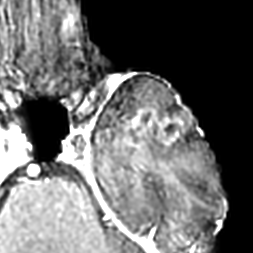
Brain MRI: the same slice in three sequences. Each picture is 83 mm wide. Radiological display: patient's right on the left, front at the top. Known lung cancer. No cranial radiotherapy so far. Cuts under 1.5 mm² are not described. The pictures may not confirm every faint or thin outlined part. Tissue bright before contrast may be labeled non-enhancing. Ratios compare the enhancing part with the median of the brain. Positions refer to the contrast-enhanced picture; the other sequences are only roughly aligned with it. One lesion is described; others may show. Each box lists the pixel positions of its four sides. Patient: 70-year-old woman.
Post-contrast T1-weighted image.
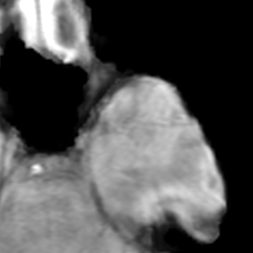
Susceptibility-weighted image.
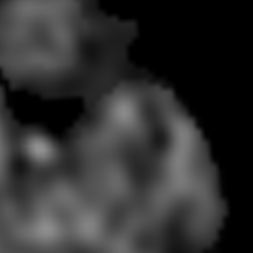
ASL perfusion image.
Findings: A metastasis in the left temporal lobe measures 21 × 15 mm. It is partly non-enhancing. Position: box left=124, top=106, right=186, bottom=149. There is no marked susceptibility signal loss in it. The ASL signal of the enhancing part is about 0.6 times that of brain.